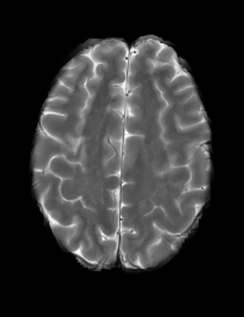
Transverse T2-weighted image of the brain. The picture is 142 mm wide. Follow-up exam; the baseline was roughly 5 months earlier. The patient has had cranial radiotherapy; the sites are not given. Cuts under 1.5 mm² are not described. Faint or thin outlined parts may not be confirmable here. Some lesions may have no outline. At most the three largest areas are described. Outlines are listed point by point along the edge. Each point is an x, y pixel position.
Edema of 11 × 10 mm is seen at this level, with no outlined lesion in it. Extent of the bright signal: outline (71, 135) (82, 135) (87, 137) (87, 144) (78, 152) (75, 152) (71, 147).